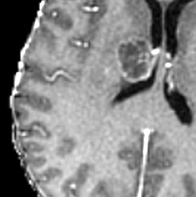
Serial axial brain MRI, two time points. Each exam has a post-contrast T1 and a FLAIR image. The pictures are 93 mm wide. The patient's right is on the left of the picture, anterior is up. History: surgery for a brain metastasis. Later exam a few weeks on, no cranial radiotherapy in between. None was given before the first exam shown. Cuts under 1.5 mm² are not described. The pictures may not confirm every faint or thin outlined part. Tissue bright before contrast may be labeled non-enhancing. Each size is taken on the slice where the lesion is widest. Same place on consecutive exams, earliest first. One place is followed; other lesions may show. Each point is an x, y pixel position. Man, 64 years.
First exam: 24 × 19 mm, 3.2 mL, faint, (133, 52).
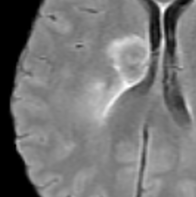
First exam, FLAIR: edema 42 × 21 mm at this level, 4.5 mL in all.
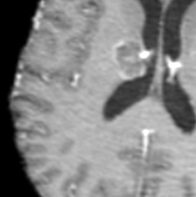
Second exam: 21 × 17 mm, 2.0 mL, faint, (126, 54).
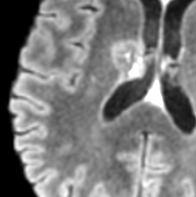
Second exam, FLAIR: edema 11 × 4 mm at this level, 0.66 mL in all.
Target: a lesion in the right cerebral hemisphere. On the second exam, it measures 21 mm, previously 24 mm (volume 3.2 to 2.0 mL). Over the same time the edema decreased from 4.5 to 0.66 mL.